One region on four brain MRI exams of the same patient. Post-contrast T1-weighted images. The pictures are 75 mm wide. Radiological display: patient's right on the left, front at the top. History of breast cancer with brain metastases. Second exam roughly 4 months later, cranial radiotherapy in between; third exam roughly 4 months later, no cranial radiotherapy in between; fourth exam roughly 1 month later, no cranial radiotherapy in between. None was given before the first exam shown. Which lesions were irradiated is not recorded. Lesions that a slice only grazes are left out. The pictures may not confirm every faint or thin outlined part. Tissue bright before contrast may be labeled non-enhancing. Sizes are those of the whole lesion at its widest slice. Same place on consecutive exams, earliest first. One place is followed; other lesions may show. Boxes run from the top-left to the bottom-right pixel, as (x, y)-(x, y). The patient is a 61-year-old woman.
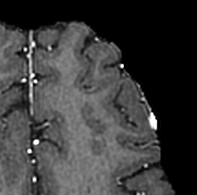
First exam: no lesion outlined at this place.
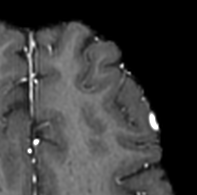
Second exam: no lesion outlined at this place.
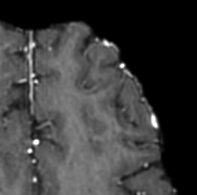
Third exam: 5 mm, 0.03 mL, box (101, 40)-(112, 48).
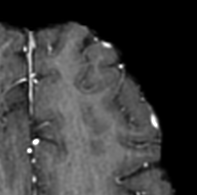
Fourth exam: 4 mm, 0.02 mL, box (101, 41)-(111, 48).
The images follow a metastasis at the surface of the left frontal lobe. On the second exam, it has no outline yet. On the third exam, it has newly appeared (5 mm). On the fourth exam, it shows no clear change in size (4 mm, previously 5 mm).